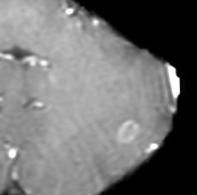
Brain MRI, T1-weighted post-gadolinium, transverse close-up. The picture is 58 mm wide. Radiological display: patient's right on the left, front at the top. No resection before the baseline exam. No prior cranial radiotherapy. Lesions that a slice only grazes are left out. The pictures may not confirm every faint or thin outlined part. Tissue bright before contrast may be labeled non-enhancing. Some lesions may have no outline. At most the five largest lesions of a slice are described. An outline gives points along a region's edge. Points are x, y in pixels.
A poorly enhancing lesion, 9 × 7 mm, lies in the left cerebellar hemisphere. Position: outline 128,118 134,118 139,123 142,133 133,142 119,144 115,140 115,132.